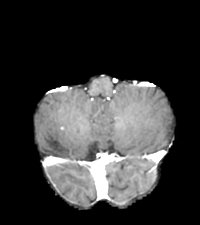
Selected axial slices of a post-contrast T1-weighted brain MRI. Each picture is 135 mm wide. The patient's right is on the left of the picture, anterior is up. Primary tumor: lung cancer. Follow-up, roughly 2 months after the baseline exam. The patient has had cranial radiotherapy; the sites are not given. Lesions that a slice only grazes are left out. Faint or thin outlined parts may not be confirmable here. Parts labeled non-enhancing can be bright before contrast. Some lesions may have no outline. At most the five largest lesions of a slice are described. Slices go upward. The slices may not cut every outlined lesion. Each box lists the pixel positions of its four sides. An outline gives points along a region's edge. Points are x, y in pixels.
Slice 1: Enhancing lesion in the right cerebellar hemisphere, 4 mm, box left=59, top=126, right=64, bottom=131.
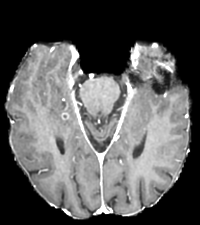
Slice 2: Enhancing metastasis in the right temporal lobe, 8 × 7 mm, box left=59, top=112, right=70, bottom=121.
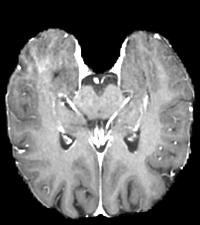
Slice 3: No metastasis recorded here.
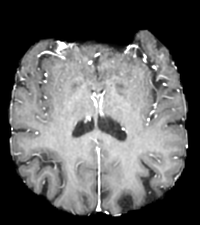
Slice 4: No metastasis is outlined at this level.
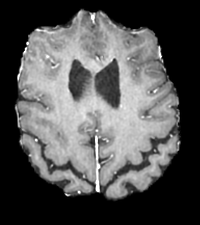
Slice 5: No lesion marked on this slice.
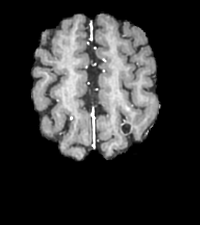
Slice 6: Faint lesion in the left frontal lobe, 10 × 10 mm, box left=119, top=121, right=132, bottom=136.
Number of metastases: three; total tumor volume 0.51 mL. The largest by volume, 10 × 10 mm, is in the left frontal lobe. Supratentorial: two; infratentorial: one.